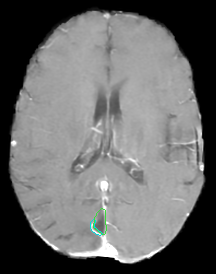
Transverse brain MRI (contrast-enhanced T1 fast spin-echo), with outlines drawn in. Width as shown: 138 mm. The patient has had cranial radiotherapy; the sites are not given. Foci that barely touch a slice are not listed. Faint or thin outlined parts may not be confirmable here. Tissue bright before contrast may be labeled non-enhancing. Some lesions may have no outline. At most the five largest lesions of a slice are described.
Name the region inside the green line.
A resection cavity of 16 × 8 mm lies in the right parieto-occipital region.
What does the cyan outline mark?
Enhancing tissue at the cavity margin in the right parieto-occipital region measures 11 mm long and up to 3 mm thick.